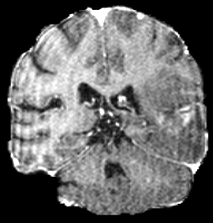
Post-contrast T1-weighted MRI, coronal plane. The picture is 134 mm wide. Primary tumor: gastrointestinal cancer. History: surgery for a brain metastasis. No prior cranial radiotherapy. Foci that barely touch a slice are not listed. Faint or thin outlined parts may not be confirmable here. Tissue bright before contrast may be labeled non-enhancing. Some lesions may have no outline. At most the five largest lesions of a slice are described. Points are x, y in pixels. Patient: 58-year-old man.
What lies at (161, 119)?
There is enhancement along the surgical cavity in the left temporal lobe, measuring 24 × 16 mm in four parts.